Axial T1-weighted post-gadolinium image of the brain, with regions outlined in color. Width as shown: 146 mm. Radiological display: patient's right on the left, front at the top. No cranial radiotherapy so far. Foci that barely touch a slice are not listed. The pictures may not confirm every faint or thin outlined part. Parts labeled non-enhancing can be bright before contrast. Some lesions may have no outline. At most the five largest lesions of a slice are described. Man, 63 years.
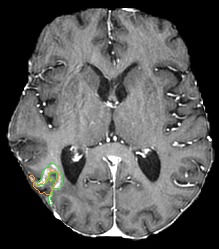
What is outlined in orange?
Postoperative cavity in the right cerebral hemisphere, 18 × 13 mm.
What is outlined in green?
There is enhancement along the surgical cavity in the right cerebral hemisphere, measuring 27 × 16 mm in three parts.